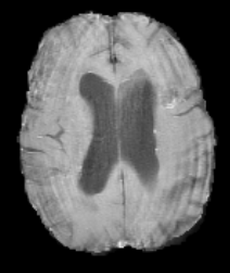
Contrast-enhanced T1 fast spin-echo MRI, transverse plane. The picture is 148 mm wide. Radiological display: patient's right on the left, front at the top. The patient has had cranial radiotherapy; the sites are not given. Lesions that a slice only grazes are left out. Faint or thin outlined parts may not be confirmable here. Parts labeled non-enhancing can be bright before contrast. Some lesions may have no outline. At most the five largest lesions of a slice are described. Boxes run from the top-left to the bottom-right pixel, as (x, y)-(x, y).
Findings: There is a surgical cavity in the right parietal lobe, 13 × 9 mm on this slice. Position: box (43, 196)-(62, 212). In the left frontal lobe there is a poorly enhancing lesion, 16 × 13 mm. In the picture: box (163, 80)-(181, 105).
Impression: Faint lesion in the left frontal lobe.